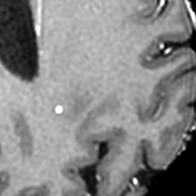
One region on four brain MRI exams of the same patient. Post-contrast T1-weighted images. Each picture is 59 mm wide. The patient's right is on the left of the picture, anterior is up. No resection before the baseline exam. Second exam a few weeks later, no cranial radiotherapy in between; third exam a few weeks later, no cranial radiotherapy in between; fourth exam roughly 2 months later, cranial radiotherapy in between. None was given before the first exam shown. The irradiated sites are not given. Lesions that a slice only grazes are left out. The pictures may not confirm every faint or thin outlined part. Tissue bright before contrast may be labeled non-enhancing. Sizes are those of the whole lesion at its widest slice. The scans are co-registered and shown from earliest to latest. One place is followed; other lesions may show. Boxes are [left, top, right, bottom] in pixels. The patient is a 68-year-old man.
First exam: 3 mm, 0.01 mL, box [55, 106, 62, 113].
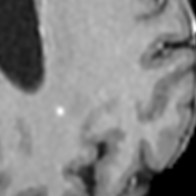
Second exam: 4 mm, 0.02 mL, box [55, 106, 64, 118].
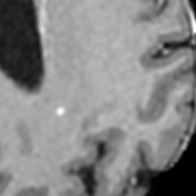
Third exam: 4 mm, 0.02 mL, box [55, 106, 66, 118].
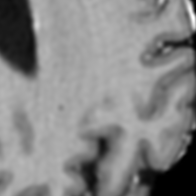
Fourth exam: no lesion outlined at this place.
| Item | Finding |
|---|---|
| Lesion | metastasis in the left frontoparietal region |
| Second exam | measures 4 mm against 3 mm before (volume 0.01 to 0.02 mL) |
| Third exam | measures 4 mm against 4 mm before (volume 0.02 to 0.02 mL) |
| Fourth exam | has no outline now; it measured 4 mm |